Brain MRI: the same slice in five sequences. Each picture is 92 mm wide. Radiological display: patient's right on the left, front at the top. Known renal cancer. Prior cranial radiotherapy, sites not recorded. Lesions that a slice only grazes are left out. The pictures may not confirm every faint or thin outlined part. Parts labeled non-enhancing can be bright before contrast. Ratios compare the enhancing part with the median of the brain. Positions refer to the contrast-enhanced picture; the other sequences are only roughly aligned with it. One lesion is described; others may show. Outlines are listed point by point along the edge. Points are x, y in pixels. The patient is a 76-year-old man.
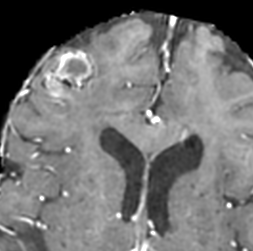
T1-weighted post-gadolinium image.
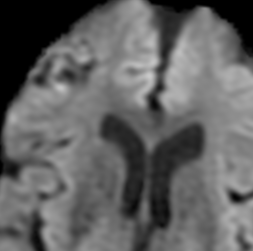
Diffusion-weighted image.
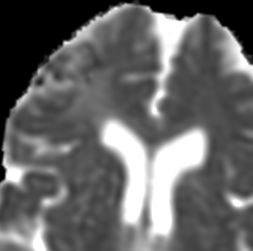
ADC map.
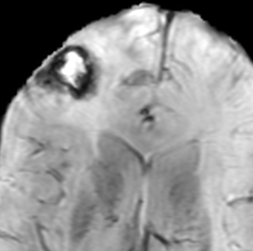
Susceptibility-weighted image.
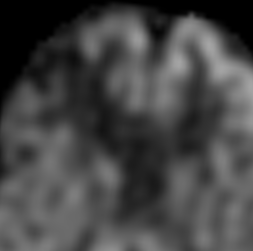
ASL perfusion image.
- A metastasis, 21 × 16 mm, lies in the right frontal lobe. It enhances as a rim around a non-enhancing center. In the picture: outline (70, 49) (81, 49) (89, 58) (92, 55) (95, 63) (94, 82) (87, 84) (91, 79) (90, 77) (82, 91) (74, 94) (72, 99) (57, 100) (50, 96) (45, 86) (45, 74) (55, 67) (59, 54).
- The ADC of the enhancing part is about 1.3 times that of brain.
- The ASL signal of the enhancing part is about 0.5 times that of brain.